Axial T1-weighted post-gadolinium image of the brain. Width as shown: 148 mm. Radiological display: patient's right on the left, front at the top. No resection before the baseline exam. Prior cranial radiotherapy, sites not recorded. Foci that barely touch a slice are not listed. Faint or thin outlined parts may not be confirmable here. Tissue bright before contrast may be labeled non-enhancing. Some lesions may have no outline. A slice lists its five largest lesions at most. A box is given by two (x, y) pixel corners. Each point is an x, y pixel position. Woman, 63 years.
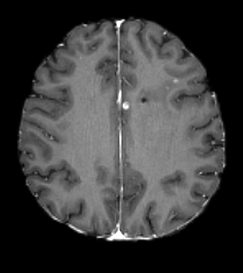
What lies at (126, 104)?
An enhancing metastasis, 6 × 6 mm, lies near the midline.
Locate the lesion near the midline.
Box (123, 101)-(130, 109).